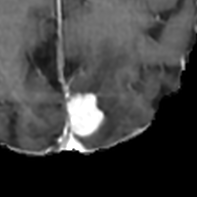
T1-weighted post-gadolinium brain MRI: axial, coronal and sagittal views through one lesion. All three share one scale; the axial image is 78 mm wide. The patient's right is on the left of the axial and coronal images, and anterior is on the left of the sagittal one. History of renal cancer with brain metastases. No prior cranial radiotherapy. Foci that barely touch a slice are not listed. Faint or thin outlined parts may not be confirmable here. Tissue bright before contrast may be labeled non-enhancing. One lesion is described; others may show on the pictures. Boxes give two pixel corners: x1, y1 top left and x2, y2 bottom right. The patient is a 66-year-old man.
Axial: 19 × 16 mm, box x1=67 y1=91 x2=104 y2=138.
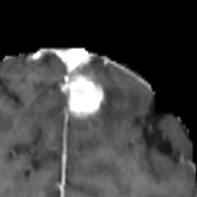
Coronal: 19 × 16 mm, box x1=65 y1=74 x2=104 y2=120.
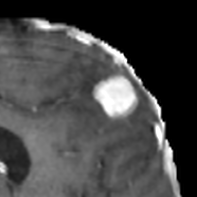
Sagittal: 20 × 19 mm, box x1=91 y1=74 x2=138 y2=120.
There is a metastatic lesion in the left parietal lobe. It measures 19 × 16 mm in the axial plane and 18 mm in total height, with a volume of 2.6 mL.